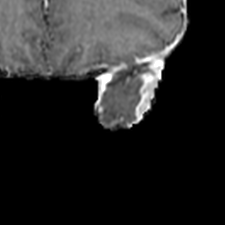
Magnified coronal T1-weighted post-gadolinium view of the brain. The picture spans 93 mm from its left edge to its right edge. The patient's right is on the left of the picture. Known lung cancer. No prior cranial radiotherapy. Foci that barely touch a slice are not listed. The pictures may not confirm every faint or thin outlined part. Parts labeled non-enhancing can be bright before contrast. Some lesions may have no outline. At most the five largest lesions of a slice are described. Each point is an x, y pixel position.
Findings: A thin, surface-based enhancing metastasis over the left temporal region measures 26 mm long and up to 7 mm thick. Position: (150, 78).
Impression: Sheet-like enhancing lesion over the left temporal region.